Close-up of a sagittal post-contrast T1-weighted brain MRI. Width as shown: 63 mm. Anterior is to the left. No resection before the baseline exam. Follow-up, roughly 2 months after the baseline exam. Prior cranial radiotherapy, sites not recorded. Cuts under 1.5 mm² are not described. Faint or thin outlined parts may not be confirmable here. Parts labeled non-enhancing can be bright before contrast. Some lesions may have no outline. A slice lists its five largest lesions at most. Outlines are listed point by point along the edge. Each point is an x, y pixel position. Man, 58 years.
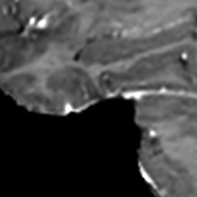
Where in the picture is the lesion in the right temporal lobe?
Outline 65,99 70,99 74,105 74,111 69,114 63,113.
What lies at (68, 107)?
A metastasis, 5 × 4 mm, lies in the right temporal lobe.
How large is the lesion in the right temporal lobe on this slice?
About 5 × 4 mm.